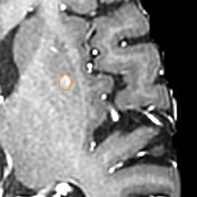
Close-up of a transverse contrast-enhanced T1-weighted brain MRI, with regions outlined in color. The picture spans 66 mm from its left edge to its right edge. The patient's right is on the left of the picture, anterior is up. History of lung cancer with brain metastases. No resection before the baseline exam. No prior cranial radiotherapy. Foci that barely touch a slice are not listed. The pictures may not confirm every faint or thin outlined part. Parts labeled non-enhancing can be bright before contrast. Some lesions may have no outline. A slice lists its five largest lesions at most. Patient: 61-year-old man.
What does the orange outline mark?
In the left deep gray matter there is an enhancing lesion, 5 × 4 mm.